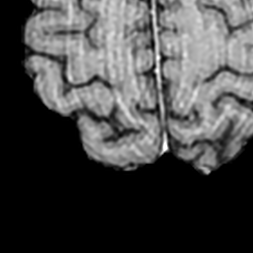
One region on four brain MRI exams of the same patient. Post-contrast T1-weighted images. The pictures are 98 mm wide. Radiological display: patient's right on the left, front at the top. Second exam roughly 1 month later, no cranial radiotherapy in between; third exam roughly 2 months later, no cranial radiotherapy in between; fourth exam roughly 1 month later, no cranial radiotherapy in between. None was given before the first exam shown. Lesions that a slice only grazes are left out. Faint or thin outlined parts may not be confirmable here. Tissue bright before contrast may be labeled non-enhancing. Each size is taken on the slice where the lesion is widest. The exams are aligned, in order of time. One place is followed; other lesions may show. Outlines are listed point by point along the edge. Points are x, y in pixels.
First exam: no lesion outlined at this place.
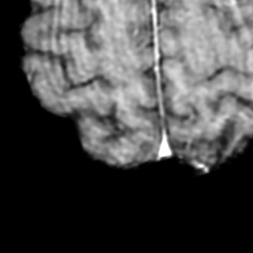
Second exam: no lesion outlined at this place.
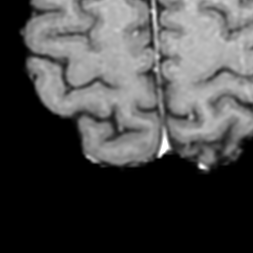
Third exam: no lesion outlined at this place.
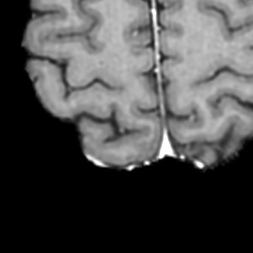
Fourth exam: 9 × 3 mm, 0.07 mL, outline 88,154 92,154 94,155 103,163 106,164 106,167 100,167 96,164 93,163 93,162 91,160 88,160 86,158 86,155.
- Target: a metastasis at the surface of the right parietal region.
- On the second exam, it has no outline yet.
- On the third exam, it has no outline yet.
- On the fourth exam, it has newly appeared (9 mm).